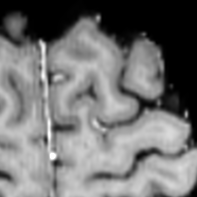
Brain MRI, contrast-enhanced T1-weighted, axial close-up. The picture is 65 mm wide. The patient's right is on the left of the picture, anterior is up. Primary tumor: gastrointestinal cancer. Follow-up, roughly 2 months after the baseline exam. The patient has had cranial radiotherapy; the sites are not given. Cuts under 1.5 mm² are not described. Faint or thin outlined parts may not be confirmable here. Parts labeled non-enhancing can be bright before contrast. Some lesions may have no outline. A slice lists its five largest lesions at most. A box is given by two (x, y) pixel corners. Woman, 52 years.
There is a faint lesion in the left frontal lobe, measuring 4 mm. Location in the picture: box (90, 118)-(101, 128).